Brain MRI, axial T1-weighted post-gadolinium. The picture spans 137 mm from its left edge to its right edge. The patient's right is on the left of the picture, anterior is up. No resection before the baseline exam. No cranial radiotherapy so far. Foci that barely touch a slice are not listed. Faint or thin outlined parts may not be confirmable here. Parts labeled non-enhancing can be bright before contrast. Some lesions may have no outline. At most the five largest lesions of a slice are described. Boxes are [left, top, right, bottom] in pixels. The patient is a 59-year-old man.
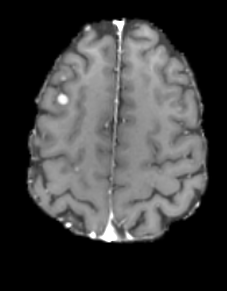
Findings: A metastasis, 8 × 8 mm, lies in the right frontal lobe. In the picture: box [56, 93, 70, 105]. An enhancing lesion, 3 mm, lies in the right frontal lobe. In the picture: box [62, 76, 66, 81]. There is a lesion in the right frontoparietal region, measuring 3 mm. It is faint on this slice. Location in the picture: box [74, 166, 79, 171]. An enhancing metastasis, 5 mm, lies in the right frontal region. Location in the picture: box [85, 24, 91, 31]. A faint lesion, 2 mm, lies in the paramedian frontal region. Position: box [123, 74, 125, 77].
Impression: Multiple brain metastases.